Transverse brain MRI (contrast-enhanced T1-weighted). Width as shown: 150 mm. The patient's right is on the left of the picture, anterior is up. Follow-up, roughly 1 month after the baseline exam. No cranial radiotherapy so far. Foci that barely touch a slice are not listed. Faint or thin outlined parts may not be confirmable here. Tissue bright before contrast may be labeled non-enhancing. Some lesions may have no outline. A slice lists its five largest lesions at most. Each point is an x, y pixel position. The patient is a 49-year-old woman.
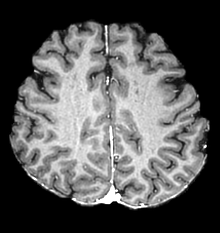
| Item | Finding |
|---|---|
| Lesion 1 | metastasis in the paramedian parietal region, 6 × 5 mm; (116, 154) |